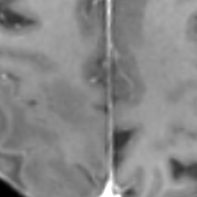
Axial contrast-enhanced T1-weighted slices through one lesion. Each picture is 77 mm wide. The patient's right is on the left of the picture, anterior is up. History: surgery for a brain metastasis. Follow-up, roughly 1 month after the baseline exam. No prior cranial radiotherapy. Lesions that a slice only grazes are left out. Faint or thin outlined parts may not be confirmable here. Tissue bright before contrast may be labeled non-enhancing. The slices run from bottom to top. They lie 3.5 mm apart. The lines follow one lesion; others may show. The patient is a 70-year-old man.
Slice 1: the lesion has no outline here.
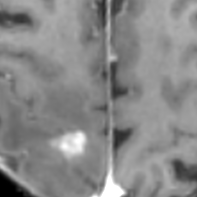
Slice 2: 16 mm long and up to 6 mm thick.
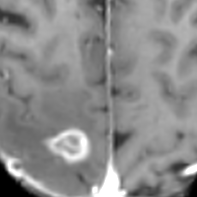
Slice 3: 21 × 15 mm in two parts.
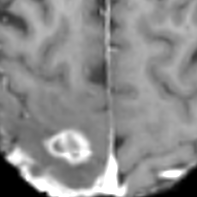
Slice 4: 22 mm long and up to 5 mm thick.
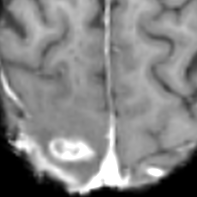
Slice 5: 18 × 13 mm.
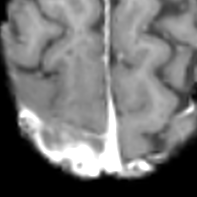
Slice 6: 13 × 8 mm.
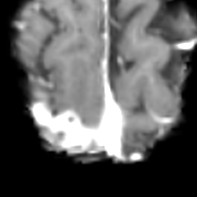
Slice 7: the lesion has no outline here.
There is enhancement along the surgical cavity in the right frontoparietal region. It extends over 22 mm in the axial plane and 18 mm in height; volume 2.1 mL.